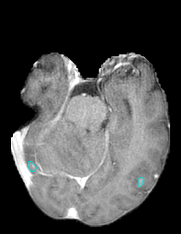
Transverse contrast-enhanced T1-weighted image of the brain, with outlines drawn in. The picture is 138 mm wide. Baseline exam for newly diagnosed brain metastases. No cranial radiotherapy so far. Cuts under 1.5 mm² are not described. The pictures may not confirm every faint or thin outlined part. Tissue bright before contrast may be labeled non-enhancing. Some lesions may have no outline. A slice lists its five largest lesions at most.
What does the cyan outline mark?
There is a faint lesion near the tentorium on the right, measuring 8 × 5 mm. In the left temporo-occipital region there is a faint lesion, 7 × 4 mm.